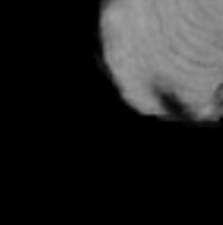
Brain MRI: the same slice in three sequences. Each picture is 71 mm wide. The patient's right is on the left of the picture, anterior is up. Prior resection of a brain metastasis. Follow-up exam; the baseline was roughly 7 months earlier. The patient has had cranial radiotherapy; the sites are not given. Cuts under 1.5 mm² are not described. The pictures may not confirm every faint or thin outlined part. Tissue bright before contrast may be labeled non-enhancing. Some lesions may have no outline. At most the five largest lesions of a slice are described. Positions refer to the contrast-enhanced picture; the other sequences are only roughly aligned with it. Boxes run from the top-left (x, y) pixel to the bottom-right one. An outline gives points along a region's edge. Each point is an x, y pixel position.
T2 FLAIR image.
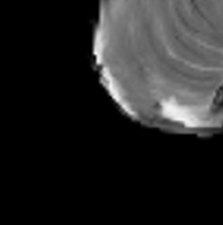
T2-weighted image.
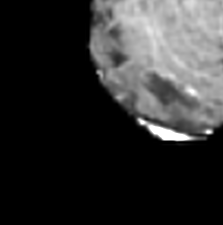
T1-weighted post-gadolinium image.
A resection cavity of 20 × 9 mm lies in the right cerebellar hemisphere. Position: box (144, 70) to (200, 112). Over the right cerebellar hemisphere there is enhancing tissue at the cavity margin, 21 mm from end to end in two parts. Its enhancement is faint at this level. Position: parts at outline 143,68 169,68 181,83 172,83 167,77 156,74 154,70 149,70 147,74 141,76 140,72 and box (184, 83) to (200, 99). Enhancing tissue at the cavity margin, 6 × 2 mm, lies in the right cerebellar hemisphere. Its enhancement is faint at this level. There is no edema around it at this level. Position: box (143, 90) to (156, 103).